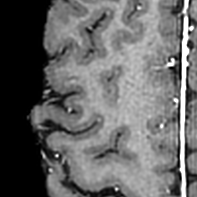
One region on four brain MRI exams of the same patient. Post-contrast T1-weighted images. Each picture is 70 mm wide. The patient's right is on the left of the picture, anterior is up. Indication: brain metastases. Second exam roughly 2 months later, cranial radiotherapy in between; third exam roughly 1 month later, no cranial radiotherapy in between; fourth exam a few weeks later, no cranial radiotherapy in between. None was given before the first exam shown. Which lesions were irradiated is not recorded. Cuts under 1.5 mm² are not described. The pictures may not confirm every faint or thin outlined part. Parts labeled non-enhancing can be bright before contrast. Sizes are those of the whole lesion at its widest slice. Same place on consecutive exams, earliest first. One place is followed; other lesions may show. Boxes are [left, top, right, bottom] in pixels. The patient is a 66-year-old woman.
First exam: no lesion outlined at this place.
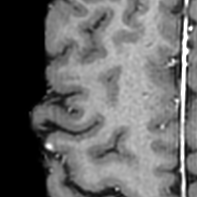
Second exam: 4 mm, 0.03 mL, box [43, 143, 53, 151].
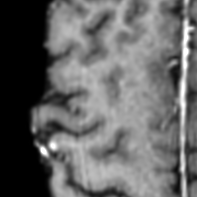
Third exam: 5 mm, 0.04 mL, box [48, 141, 59, 153].
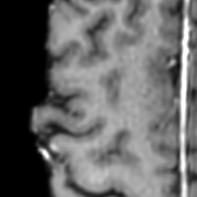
Fourth exam: 5 × 3 mm, 0.03 mL, box [48, 143, 59, 153].
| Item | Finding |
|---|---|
| Lesion | lesion in the right frontoparietal region |
| Second exam | has newly appeared (4 mm) |
| Third exam | measures 5 mm against 4 mm before (volume 0.03 to 0.04 mL) |
| Fourth exam | measures 5 mm, previously 5 mm (volume 0.04 to 0.03 mL) |